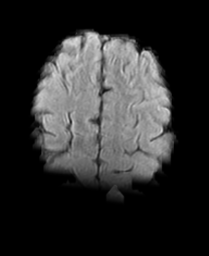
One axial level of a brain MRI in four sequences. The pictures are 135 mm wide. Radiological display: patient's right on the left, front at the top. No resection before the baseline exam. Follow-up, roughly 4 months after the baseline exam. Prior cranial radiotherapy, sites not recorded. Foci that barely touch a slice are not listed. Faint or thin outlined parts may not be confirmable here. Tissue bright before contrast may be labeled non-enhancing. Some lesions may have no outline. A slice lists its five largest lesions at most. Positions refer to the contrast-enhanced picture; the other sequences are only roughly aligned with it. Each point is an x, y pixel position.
FLAIR image.
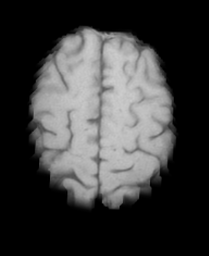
Unenhanced T1-weighted image.
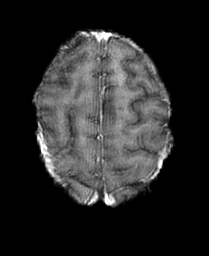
Post-contrast T1-weighted image.
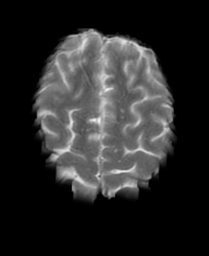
T2-weighted image.
This slice shows two metastases. There is a sheet-like enhancing lesion over the right frontoparietal region, measuring 41 mm long and up to 5 mm thick. Position: (47, 156). There is a sheet-like enhancing lesion over the left frontal region, measuring 54 mm long and up to 5 mm thick. Position: (147, 62).